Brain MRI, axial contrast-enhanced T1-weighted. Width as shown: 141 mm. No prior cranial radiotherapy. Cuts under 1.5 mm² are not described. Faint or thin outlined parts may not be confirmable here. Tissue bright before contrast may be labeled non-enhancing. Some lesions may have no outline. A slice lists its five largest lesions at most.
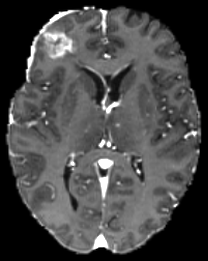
- There is a surgical cavity in the right frontal lobe, 18 × 15 mm on this slice.
- There is enhancing tissue at the cavity margin in the right frontal lobe, measuring 26 × 21 mm in three parts.